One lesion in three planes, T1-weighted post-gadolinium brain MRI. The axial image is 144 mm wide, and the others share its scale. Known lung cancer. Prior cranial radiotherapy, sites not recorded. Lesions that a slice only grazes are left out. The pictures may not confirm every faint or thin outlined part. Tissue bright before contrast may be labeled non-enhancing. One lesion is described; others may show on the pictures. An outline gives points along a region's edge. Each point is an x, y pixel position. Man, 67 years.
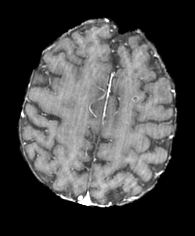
Axial: 7 × 5 mm, faint, outline (133, 96) (140, 96) (140, 100) (138, 102) (132, 102) (131, 98).
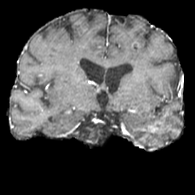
Coronal: 7 × 7 mm, faint, outline (134, 41) (137, 41) (140, 44) (140, 48) (138, 49) (132, 49) (131, 48) (131, 44).
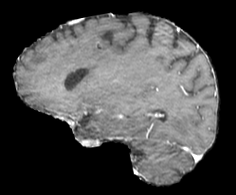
Sagittal: 7 × 5 mm, faint, outline (97, 41) (100, 41) (100, 43) (102, 44) (102, 49) (96, 48) (96, 42).
{"lesion": "metastasis in the left frontal lobe", "size": "7 × 5 mm axial, 6 mm high, 0.10 mL"}